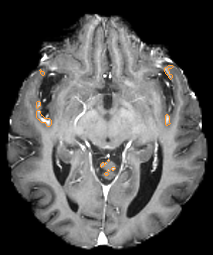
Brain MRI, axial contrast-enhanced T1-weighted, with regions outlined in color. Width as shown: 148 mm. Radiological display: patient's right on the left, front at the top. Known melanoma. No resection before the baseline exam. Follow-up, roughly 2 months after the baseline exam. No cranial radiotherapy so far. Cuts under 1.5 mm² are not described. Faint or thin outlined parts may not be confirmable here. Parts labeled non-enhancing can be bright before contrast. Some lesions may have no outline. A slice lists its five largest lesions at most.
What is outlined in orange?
There is a plaque-like enhancing deposit over the right frontotemporal region, measuring 39 mm from end to end in three parts. There is a metastasis in the posterior fossa, near the midline, measuring 10 × 7 mm in two parts. There is a metastasis in the cerebellum near the midline, measuring 2 mm. An enhancing mass, 41 × 7 mm in two parts, lies in the left temporo-insular region.